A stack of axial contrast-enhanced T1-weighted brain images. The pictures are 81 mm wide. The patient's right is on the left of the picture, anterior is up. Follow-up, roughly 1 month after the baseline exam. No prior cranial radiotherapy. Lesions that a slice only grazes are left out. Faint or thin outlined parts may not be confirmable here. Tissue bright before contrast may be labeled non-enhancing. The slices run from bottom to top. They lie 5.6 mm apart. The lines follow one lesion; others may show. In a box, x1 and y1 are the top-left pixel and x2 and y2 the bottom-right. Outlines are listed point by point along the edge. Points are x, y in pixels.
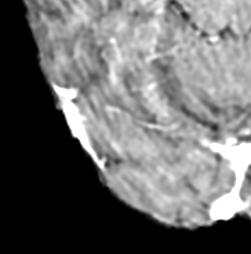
Slice 1: the lesion has no outline here.
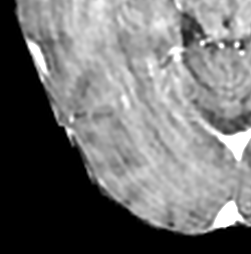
Slice 2: 2 mm, faint, box x1=115 y1=197 x2=121 y2=202.
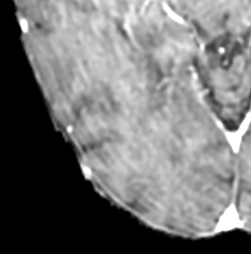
Slice 3: 25 mm from end to end in two parts, faint, parts at (115, 198) and outline 144,216 152,220 156,224 162,224 164,228 163,229 154,228 144,220.
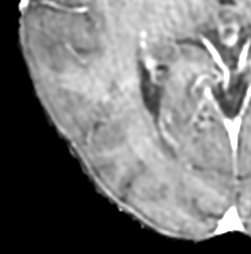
Slice 4: 43 mm from end to end in four parts, faint, largest parts at outline 72,141 75,141 77,146 82,150 82,156 77,148 72,148 71,146 and outline 98,181 102,181 123,202 125,202 137,212 142,214 143,217 138,218 134,214 128,213 124,207 120,207 109,196 107,196 102,191 98,185 and outline 162,228 169,232 167,235 160,233 159,229.
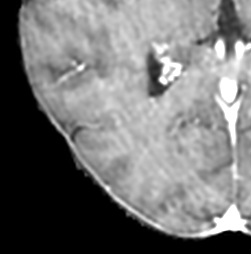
Slice 5: 52 mm from end to end in two parts, parts at outline 70,142 78,148 79,154 89,162 90,167 100,177 100,179 104,181 124,202 129,204 137,212 142,213 145,218 152,220 155,224 164,225 169,229 169,232 162,229 156,229 153,224 148,224 143,218 138,218 117,203 104,190 100,183 94,179 91,173 79,162 75,153 71,149 69,143 and outline 194,233 201,233 201,236 200,237 189,237 189,235 192,235.
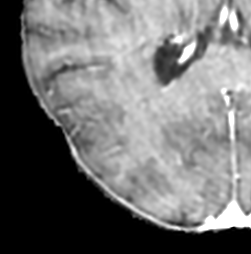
Slice 6: 44 mm from end to end in two parts, parts at outline 68,137 71,137 72,142 78,151 78,156 89,166 95,177 101,180 105,180 117,196 121,196 128,202 131,202 139,207 145,213 158,218 161,224 157,224 153,220 149,220 135,213 129,207 116,200 114,196 106,192 93,179 91,175 87,174 82,169 82,167 72,157 71,149 67,141 and (168, 226).
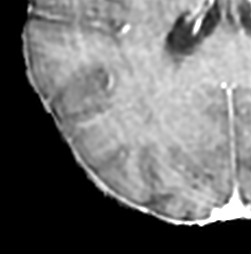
Slice 7: 44 mm from end to end in three parts, parts at outline 68,137 71,137 71,142 67,141 and outline 72,146 77,149 83,162 86,163 87,166 93,170 113,191 124,196 128,200 136,202 140,206 148,207 150,212 144,213 135,207 129,207 119,199 107,192 102,191 93,182 91,176 83,168 82,164 78,162 75,155 71,151 and outline 168,217 174,218 176,220 176,223 175,224 172,224 170,222 168,222 164,218 167,218.
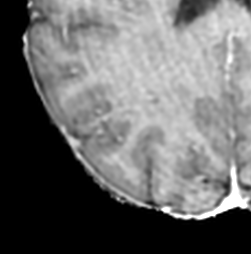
Slice 8: 35 mm from end to end in five parts, largest parts at outline 64,131 67,131 67,133 71,137 71,143 67,141 67,139 64,134 and (79, 155) and outline 110,185 117,187 127,196 132,196 138,202 142,202 143,206 138,207 135,202 128,202 125,196 120,196 116,192 111,191.
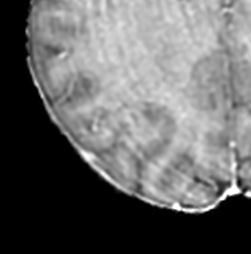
Slice 9: 56 mm from end to end in five parts, largest parts at outline 45,103 51,108 52,113 56,116 58,123 50,117 50,114 45,107 and outline 72,141 75,141 78,144 78,146 80,148 82,148 89,155 89,156 98,164 98,166 101,169 104,170 104,171 107,174 108,174 116,182 119,183 126,191 122,191 119,189 117,189 113,185 111,185 107,181 104,180 104,178 98,172 96,172 82,158 82,156 78,152 78,150 73,146 and outline 138,196 145,196 152,200 156,200 158,202 164,202 169,207 158,207 155,205 144,202.
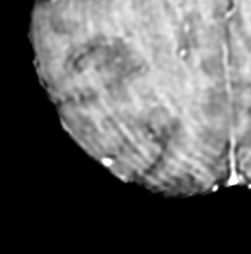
Slice 10: 3 mm, box x1=118 y1=174 x2=126 y2=180.
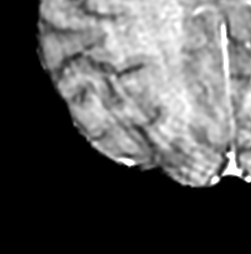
Slice 11: the lesion has no outline here.
The images show a sheet-like enhancing lesion over the right parieto-occipital region. It extends over 56 mm in the axial plane and 47 mm in height; volume 2.0 mL.